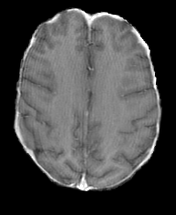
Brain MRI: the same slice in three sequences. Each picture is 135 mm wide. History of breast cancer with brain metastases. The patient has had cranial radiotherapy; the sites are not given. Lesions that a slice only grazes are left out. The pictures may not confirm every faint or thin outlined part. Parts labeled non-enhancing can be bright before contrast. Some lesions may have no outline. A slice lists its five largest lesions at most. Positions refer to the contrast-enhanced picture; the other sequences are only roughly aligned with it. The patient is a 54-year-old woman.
Contrast-enhanced T1-weighted image.
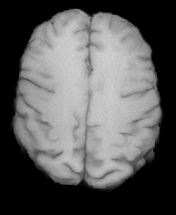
Pre-contrast T1-weighted image.
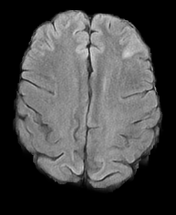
T2 FLAIR image.
This slice shows three metastases. Over the right cerebral hemisphere there is a thin, surface-based enhancing metastasis, 118 mm long and up to 6 mm thick. A sheet-like enhancing lesion, 16 mm long and up to 5 mm thick, lies over the right frontal region. There is a plaque-like enhancing deposit over the left cerebral hemisphere, measuring 141 mm from end to end in three parts. T2/FLAIR-bright signal of 18 × 10 mm, in keeping with edema, is outlined beside it.